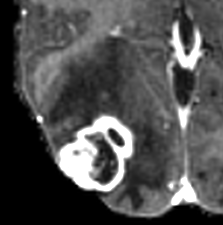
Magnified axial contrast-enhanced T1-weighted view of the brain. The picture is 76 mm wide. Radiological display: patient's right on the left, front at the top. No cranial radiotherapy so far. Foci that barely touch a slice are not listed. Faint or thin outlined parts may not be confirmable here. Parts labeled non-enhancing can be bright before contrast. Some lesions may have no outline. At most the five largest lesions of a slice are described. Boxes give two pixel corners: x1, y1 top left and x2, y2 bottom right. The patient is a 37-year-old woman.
{"lesion 1": "enhancing metastasis in the right cerebral hemisphere, 28 × 26 mm, rim-enhancing; box x1=57 y1=115 x2=134 y2=193", "lesion 2": "lesion in the right temporo-occipital region, 5 × 5 mm, faint; box x1=97 y1=90 x2=111 y2=103"}